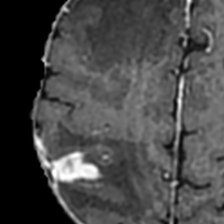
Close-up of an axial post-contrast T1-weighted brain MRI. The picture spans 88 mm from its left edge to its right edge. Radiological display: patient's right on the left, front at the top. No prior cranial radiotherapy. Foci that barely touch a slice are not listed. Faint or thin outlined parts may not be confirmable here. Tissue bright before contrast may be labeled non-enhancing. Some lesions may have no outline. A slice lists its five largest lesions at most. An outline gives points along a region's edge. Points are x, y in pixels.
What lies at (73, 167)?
In the right parietal lobe there is a metastasis, 20 × 14 mm.
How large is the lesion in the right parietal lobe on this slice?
About 20 × 14 mm.
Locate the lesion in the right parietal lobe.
Outline 76,150 100,169 102,176 95,182 63,183 54,176 54,160.